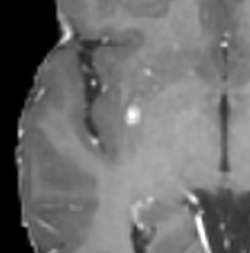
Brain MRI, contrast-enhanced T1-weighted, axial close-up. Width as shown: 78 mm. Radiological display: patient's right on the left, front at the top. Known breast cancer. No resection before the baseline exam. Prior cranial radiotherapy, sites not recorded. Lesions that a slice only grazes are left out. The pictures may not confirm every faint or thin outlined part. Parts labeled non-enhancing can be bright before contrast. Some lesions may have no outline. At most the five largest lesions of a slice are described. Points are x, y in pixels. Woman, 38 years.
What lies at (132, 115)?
In the right deep gray matter there is an enhancing lesion, 7 × 6 mm.
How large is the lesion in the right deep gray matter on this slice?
About 7 × 6 mm.
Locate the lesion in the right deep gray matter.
(132, 115).